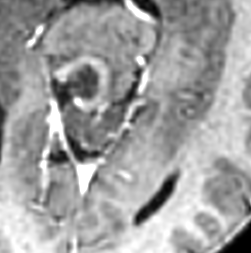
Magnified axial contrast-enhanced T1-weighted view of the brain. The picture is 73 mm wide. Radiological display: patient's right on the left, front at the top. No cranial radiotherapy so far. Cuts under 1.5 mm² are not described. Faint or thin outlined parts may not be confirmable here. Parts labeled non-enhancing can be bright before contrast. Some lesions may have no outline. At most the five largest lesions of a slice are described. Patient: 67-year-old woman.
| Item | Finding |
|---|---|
| Cavity | on the right, 10 × 9 mm |
| Lesion 1 | enhancing tissue at the cavity margin in the brainstem, 18 × 15 mm, rim-enhancing |